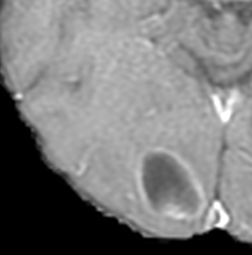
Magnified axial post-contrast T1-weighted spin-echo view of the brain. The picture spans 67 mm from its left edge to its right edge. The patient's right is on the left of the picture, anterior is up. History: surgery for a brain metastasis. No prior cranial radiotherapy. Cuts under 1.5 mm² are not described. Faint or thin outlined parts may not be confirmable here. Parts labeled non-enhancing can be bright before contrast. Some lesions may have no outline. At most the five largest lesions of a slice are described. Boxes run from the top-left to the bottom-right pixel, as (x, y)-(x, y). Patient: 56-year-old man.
Findings: A largely non-enhancing lesion near the tentorium on the right measures 22 × 18 mm. Location in the picture: box (134, 145)-(206, 217).
Impression: Largely non-enhancing lesion near the tentorium on the right.